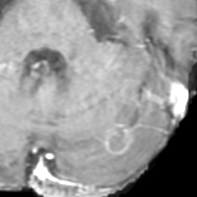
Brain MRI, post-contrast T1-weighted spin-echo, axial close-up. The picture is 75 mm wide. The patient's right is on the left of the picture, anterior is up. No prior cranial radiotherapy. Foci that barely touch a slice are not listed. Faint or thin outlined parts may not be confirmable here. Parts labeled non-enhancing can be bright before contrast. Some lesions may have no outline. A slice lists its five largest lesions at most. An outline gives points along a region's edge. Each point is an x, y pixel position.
A faint lesion in the left cerebellar hemisphere measures 11 × 10 mm. Position: outline 115,128 128,128 132,137 132,143 124,154 113,154 106,146 106,136.